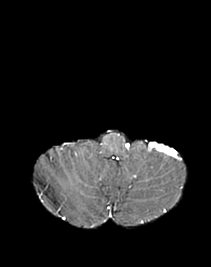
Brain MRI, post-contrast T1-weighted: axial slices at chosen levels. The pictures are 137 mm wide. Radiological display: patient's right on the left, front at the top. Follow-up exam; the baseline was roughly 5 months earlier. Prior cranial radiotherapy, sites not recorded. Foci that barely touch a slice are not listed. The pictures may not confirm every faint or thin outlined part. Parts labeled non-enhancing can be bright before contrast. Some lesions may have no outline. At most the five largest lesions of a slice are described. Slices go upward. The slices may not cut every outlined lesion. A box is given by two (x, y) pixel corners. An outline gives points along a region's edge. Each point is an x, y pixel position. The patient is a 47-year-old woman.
Slice 1: No metastasis recorded here.
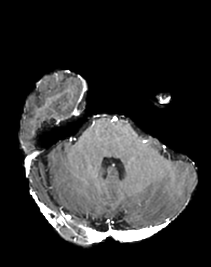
Slice 2: No metastasis is outlined at this level.
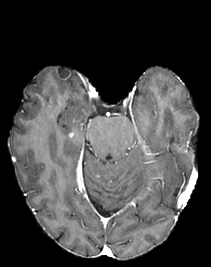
Slice 3: Metastasis in the right temporal lobe, 5 × 4 mm, box (68, 132)-(75, 138); poorly enhancing lesion in the right medial cerebellum, 4 mm, box (95, 174)-(100, 179).
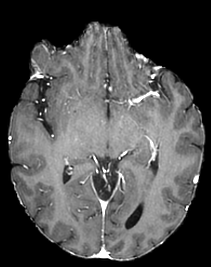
Slice 4: No metastasis recorded here.
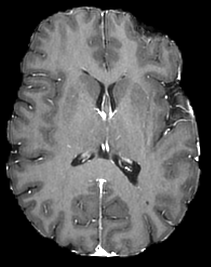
Slice 5: No metastasis is outlined at this level.
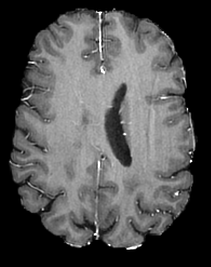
Slice 6: No metastasis is outlined at this level.
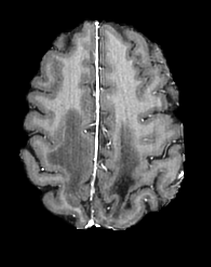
Slice 7: Faint lesion in the paramedian frontal region, 4 mm, box (107, 95)-(110, 100).
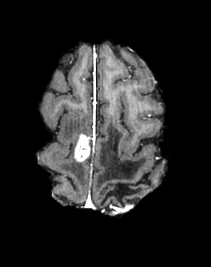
Slice 8: Enhancing metastasis in the right frontal lobe, 20 × 12 mm, box (73, 133)-(91, 163).
The exam shows four outlined metastases, 2.0 mL in all. The largest by volume lies in the right frontal lobe and measures 20 × 12 mm. Supratentorial: three; infratentorial: one.